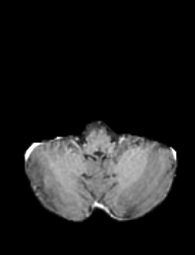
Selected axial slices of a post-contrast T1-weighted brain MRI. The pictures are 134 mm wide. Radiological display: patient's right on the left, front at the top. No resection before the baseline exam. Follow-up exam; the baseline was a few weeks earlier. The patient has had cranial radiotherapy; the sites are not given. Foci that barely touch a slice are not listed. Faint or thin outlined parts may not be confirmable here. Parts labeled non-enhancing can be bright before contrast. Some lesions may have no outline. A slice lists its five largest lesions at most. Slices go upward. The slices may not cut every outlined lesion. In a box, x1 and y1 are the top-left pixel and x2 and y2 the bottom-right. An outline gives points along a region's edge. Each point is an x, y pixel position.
Slice 1: No metastasis recorded here.
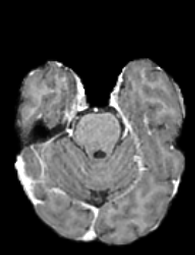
Slice 2: No lesion marked on this slice.
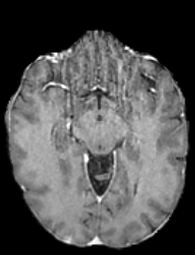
Slice 3: Enhancing metastasis in the right occipital lobe, 9 × 7 mm; faint lesion in the left temporo-occipital region, 7 × 5 mm, box x1=136 y1=183 x2=142 y2=192.
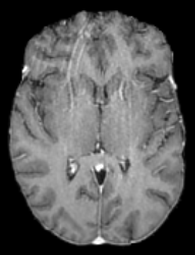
Slice 4: No lesion marked on this slice.
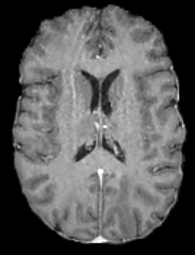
Slice 5: No lesion marked on this slice.
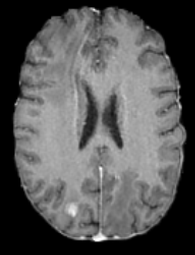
Slice 6: Metastasis in the right parieto-occipital region, 12 × 11 mm.
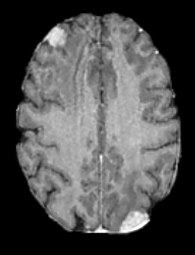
Slice 7: Metastatic lesion in the right frontal lobe, 16 × 14 mm; poorly enhancing lesion in the right frontal lobe, 3 mm, box x1=58 y1=78 x2=61 y2=82; metastasis in the right parieto-occipital region, 2 mm; enhancing lesion in the left parieto-occipital region, 24 × 14 mm; lesion in the left frontoparietal region, 10 × 7 mm, box x1=128 y1=136 x2=142 y2=146.
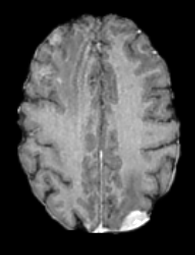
Slice 8: Poorly enhancing lesion in the right frontal lobe, 17 × 8 mm in two parts, parts at box x1=40 y1=68 x2=51 y2=78 and box x1=55 y1=77 x2=61 y2=84; enhancing lesion in the right frontal lobe, 12 × 8 mm; poorly enhancing lesion in the right frontoparietal region, 5 mm, box x1=74 y1=152 x2=78 y2=158; enhancing metastasis in the right parieto-occipital region, 5 × 4 mm; enhancing lesion in the left parieto-occipital region, 22 × 13 mm.
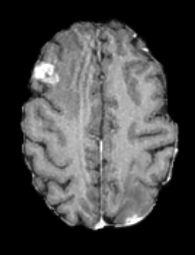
Slice 9: Enhancing metastasis in the right frontal lobe, 20 × 16 mm; enhancing metastasis in the left parieto-occipital region, 13 × 7 mm.
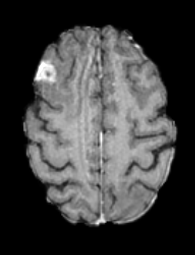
Slice 10: Enhancing lesion in the right frontal lobe, 18 × 16 mm; faint lesion in the left frontal lobe, 3 mm, box x1=112 y1=83 x2=115 y2=87.
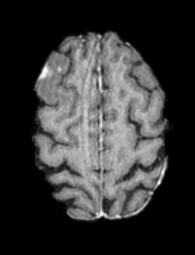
Slice 11: Enhancing lesion in the right frontal lobe, 12 × 8 mm; enhancing lesion in the right frontal lobe, 6 × 4 mm.
{"metastases": "11, total 7.4 mL", "largest by volume": "24 × 14 mm in the left parieto-occipital region"}